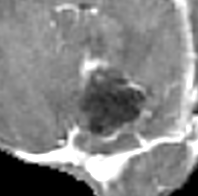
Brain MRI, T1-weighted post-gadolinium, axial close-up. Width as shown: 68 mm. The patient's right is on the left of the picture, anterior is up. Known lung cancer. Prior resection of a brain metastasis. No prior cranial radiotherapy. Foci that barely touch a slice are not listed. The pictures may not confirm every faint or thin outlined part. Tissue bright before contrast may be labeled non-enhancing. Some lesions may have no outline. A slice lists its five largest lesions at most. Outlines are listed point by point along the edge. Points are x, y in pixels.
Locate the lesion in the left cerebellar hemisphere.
Outline 128,83 133,83 136,85 143,85 144,90 143,91 138,91 136,87 128,87.
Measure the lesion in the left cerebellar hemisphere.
About 6 × 2 mm.